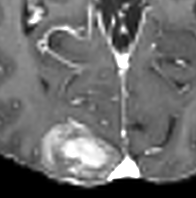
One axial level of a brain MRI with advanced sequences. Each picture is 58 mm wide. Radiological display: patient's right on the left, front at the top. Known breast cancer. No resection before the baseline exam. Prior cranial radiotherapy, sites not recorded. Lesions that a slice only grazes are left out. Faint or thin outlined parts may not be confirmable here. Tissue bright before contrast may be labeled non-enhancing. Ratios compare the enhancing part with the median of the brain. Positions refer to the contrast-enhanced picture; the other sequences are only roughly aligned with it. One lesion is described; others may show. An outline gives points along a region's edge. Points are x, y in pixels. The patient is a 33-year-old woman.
Contrast-enhanced T1-weighted image.
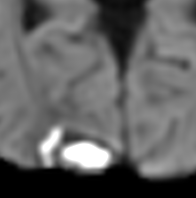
Diffusion-weighted image.
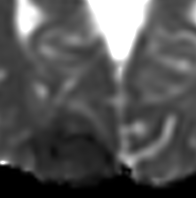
ADC map.
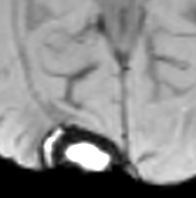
Susceptibility-weighted image.
In the right occipital lobe there is a metastatic lesion, 25 × 18 mm. It has a part labeled non-enhancing. In the picture: outline 71,121 87,126 119,150 122,160 105,180 94,178 90,185 73,185 65,179 67,166 59,162 54,164 52,171 43,170 44,134 54,124.